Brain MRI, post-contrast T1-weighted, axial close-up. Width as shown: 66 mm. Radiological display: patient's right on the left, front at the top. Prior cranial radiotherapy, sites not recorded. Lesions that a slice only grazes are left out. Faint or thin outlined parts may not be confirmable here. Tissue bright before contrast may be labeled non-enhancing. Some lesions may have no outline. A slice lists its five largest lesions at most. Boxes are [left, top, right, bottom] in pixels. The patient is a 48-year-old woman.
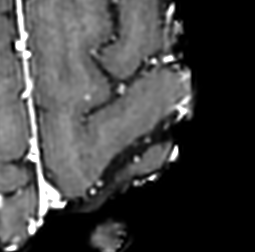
{"lesion 1": "enhancing nodule in the right frontoparietal region, 4 mm in the part shown; box [0, 194, 5, 207]"}